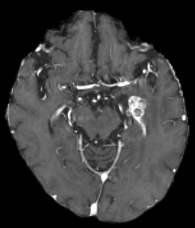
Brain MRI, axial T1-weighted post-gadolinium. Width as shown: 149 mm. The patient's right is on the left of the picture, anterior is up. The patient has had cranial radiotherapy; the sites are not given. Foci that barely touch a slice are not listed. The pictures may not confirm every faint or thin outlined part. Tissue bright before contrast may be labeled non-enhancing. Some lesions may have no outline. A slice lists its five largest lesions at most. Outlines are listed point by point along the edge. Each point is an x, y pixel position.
{"lesion 1": "enhancing mass in the left cerebral hemisphere, 21 × 17 mm, small non-enhancing parts; outline 131,96 142,97 146,101 147,105 145,115 142,117 142,120 140,120 139,122 133,119 130,113 126,111 128,109 128,99"}